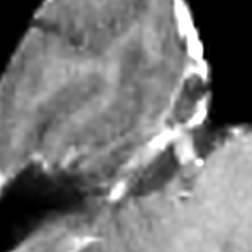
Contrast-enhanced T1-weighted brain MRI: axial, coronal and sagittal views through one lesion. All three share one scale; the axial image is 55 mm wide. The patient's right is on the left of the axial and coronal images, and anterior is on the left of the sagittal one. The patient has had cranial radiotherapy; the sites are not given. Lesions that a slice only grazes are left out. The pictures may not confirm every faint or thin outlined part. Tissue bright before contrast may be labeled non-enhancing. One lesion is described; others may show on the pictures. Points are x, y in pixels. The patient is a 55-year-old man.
Axial: 8 × 6 mm, (183, 144).
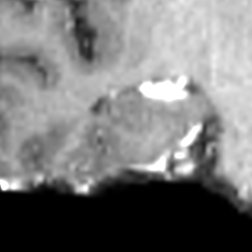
Coronal: 5 × 4 mm, (186, 166).
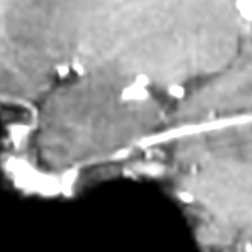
Sagittal: 7 × 4 mm, (142, 165).
The images show an enhancing metastasis on the right. It measures 8 × 6 mm in the axial plane and 4 mm in total height, with a volume of 0.06 mL.